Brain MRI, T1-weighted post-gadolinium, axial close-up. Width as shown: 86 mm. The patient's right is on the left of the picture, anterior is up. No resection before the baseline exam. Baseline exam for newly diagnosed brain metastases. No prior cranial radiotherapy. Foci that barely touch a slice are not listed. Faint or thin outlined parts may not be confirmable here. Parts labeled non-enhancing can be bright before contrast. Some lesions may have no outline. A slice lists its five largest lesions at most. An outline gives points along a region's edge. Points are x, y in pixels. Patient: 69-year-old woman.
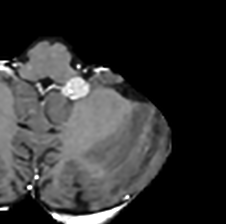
A thin, surface-based enhancing metastasis over the right cerebellar hemisphere measures 6 × 4 mm in the part shown. In the picture: outline (0, 60) (6, 61) (5, 65) (11, 69) (9, 73) (0, 70). In the left posterior fossa there is an enhancing lesion, 12 × 9 mm. In the picture: outline (72, 77) (80, 77) (90, 83) (90, 94) (77, 101) (63, 96) (59, 87).